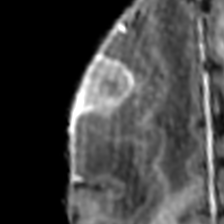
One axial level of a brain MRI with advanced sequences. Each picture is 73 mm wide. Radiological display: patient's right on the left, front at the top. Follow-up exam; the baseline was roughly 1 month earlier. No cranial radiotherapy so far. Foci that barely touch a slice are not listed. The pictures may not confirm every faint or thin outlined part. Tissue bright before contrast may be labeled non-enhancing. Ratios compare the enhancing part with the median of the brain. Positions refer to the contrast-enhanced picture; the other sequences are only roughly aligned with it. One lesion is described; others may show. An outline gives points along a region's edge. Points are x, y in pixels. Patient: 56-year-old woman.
Post-contrast T1-weighted image.
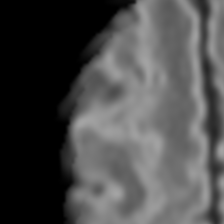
Diffusion-weighted image.
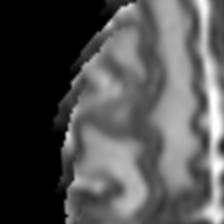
ADC map.
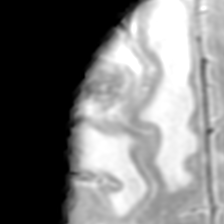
Susceptibility-weighted image.
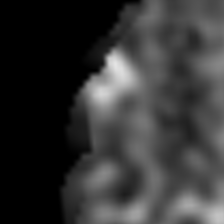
ASL perfusion image.
- There is a metastasis in the right frontal lobe, measuring 51 × 19 mm. Position: outline 115,29 117,35 109,45 107,56 124,62 133,71 137,88 111,116 91,115 79,118 76,126 78,141 75,178 70,170 70,113 87,66.
- The ADC of the enhancing part is about 1.4 times that of brain.
- The ASL signal of the enhancing part is about 1.5 times that of brain.